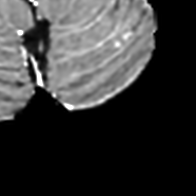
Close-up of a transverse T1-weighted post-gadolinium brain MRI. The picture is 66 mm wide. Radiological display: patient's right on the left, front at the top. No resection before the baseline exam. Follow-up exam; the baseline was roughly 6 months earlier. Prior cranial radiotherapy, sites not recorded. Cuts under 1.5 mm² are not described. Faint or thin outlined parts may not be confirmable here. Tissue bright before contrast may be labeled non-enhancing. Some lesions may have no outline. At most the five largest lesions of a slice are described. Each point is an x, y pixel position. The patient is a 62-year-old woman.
- There is an enhancing lesion in the left cerebellar hemisphere, measuring 2 mm. Location in the picture: (117, 43).
- In the left cerebellar hemisphere there is an enhancing metastasis, 2 mm. Location in the picture: (127, 34).